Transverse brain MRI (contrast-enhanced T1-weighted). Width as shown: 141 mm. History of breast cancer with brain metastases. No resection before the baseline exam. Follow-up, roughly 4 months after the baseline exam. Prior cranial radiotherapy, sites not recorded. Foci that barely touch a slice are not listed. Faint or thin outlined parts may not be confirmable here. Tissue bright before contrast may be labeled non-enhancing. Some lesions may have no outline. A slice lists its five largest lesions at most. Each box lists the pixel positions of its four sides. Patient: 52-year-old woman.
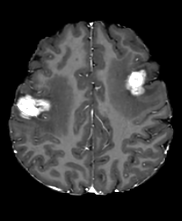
- Two metastases lie at this level.
- In the right frontoparietal region there is an enhancing lesion, 27 × 19 mm. It is partly non-enhancing. In the picture: box left=17, top=95, right=51, bottom=119.
- An enhancing mass, 22 × 17 mm, lies in the left frontal lobe. Location in the picture: box left=125, top=69, right=147, bottom=97.